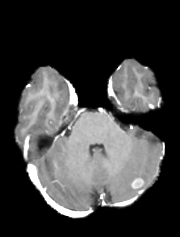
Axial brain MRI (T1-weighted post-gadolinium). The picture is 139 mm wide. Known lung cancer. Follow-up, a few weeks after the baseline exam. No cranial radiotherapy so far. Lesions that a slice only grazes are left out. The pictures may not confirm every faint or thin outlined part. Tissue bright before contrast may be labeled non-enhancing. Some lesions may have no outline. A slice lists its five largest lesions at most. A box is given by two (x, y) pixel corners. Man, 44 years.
Findings: In the left cerebellar hemisphere there is an enhancing metastasis, 11 × 10 mm. Location in the picture: box (132, 178)-(144, 190).
Impression: Enhancing nodule in the left cerebellar hemisphere.